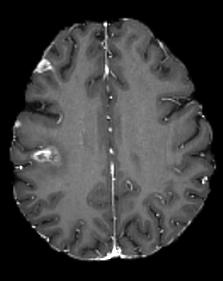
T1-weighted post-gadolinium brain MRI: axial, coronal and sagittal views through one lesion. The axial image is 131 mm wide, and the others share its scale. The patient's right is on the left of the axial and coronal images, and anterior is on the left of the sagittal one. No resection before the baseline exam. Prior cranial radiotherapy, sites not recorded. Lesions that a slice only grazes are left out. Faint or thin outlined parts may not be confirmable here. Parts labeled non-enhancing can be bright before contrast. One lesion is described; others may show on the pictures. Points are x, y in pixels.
Axial: 10 × 8 mm, (44, 66).
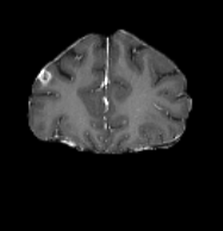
Coronal: 11 × 9 mm, (45, 76).
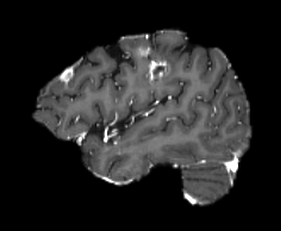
Sagittal: 11 × 8 mm, (66, 76).
There is an enhancing nodule in the right frontal lobe. Overall size: 10 × 8 mm axially, 10 mm craniocaudally; volume 0.30 mL.